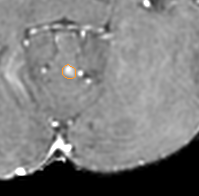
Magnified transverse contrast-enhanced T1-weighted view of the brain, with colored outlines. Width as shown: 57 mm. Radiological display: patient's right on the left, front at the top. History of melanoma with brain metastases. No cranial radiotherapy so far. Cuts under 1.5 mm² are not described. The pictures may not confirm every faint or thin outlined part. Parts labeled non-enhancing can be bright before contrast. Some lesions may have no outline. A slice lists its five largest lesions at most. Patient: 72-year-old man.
Orange: tumor.
Findings: A metastasis in the cerebellum near the midline measures 4 mm.